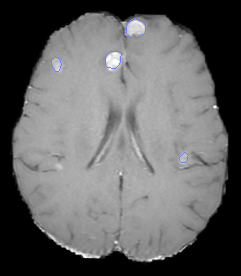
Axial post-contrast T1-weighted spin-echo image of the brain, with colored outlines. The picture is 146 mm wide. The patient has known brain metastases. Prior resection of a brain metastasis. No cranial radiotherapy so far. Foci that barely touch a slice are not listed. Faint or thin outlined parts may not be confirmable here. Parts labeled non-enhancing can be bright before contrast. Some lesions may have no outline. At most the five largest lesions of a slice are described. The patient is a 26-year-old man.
Blue: tumor.
- Four lesions are outlined on this slice.
- In the right frontal lobe there is a faint lesion, 9 × 6 mm.
- A metastasis in the right frontal lobe measures 12 × 10 mm.
- In the left frontal lobe there is an enhancing metastasis, 12 × 11 mm.
- A faint lesion, 6 × 5 mm, lies in the left frontoparietal region.